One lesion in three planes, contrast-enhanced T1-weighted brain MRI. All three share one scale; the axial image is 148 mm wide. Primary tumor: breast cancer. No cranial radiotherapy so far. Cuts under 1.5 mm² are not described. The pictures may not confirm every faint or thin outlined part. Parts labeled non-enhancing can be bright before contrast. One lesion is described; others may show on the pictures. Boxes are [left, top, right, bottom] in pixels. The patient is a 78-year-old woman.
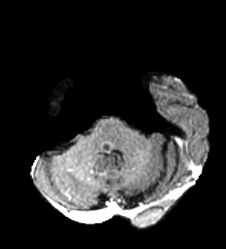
Axial: 10 × 8 mm, box [100, 142, 114, 153].
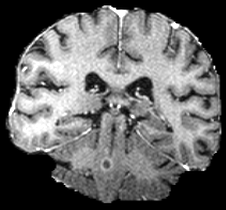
Coronal: 10 × 9 mm, box [100, 156, 114, 171].
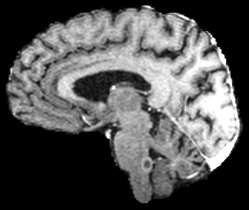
Sagittal: 10 × 9 mm, box [142, 156, 153, 171].
- The images show an enhancing nodule in the brainstem.
- Overall size: 10 × 8 mm axially, 10 mm craniocaudally; volume 0.30 mL.
- About 26% of the lesion does not enhance.